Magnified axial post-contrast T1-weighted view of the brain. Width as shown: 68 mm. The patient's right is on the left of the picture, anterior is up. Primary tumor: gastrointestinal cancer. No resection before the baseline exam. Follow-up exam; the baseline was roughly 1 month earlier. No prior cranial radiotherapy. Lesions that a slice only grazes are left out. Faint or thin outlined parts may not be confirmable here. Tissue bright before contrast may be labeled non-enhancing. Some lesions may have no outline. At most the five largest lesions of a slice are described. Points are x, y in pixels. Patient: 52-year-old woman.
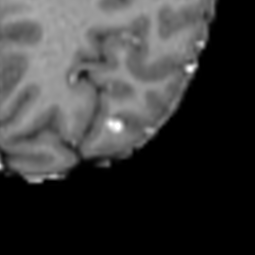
{"lesion 1": "metastasis in the left parieto-occipital region, 6 × 5 mm; (112, 124)"}